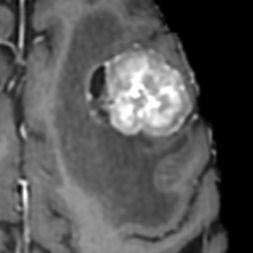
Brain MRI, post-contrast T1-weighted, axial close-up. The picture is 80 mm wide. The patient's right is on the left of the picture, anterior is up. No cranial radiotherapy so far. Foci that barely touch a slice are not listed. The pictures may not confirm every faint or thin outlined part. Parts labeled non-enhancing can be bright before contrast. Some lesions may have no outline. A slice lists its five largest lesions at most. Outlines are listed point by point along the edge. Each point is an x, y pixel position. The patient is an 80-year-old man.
- An enhancing metastasis, 37 × 34 mm in two parts, lies in the left frontal lobe. A small part of it does not enhance. In the picture: parts at outline 128,48 153,48 181,71 193,109 176,134 160,142 125,137 88,114 88,70 and outline 179,46 182,46 183,47 183,55 185,57 185,59 187,61 187,63 190,67 190,69 194,73 194,79 198,86 198,91 195,91 194,90 194,88 191,82 189,80 189,78 187,76 187,72 183,65 183,62 178,53 178,48.